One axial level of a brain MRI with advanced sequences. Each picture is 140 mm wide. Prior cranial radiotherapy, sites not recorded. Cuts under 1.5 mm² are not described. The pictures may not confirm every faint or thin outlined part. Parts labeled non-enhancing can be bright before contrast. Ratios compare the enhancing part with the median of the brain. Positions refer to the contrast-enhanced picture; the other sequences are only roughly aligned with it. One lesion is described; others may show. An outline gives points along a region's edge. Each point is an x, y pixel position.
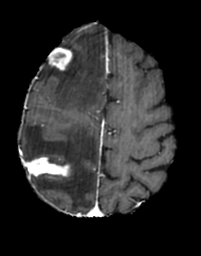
T1-weighted post-gadolinium image.
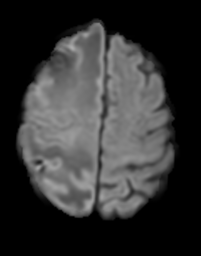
Diffusion-weighted image.
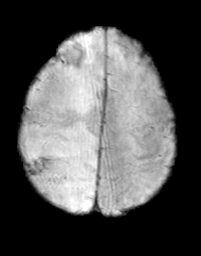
Susceptibility-weighted image.
- A metastasis in the right parietal lobe measures 30 × 17 mm. Location in the picture: outline 43,155 48,156 52,162 57,162 61,158 63,163 70,165 70,175 67,178 49,175 43,175 35,178 29,173 28,164 33,159.